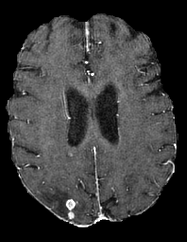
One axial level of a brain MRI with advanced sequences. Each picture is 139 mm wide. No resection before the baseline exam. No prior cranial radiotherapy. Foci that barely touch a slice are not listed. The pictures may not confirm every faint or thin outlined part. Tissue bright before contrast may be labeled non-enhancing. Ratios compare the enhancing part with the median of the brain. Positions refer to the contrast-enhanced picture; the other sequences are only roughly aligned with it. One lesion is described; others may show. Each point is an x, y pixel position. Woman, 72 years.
Post-contrast T1-weighted image.
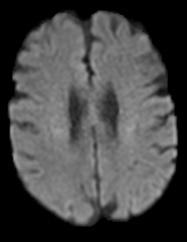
Diffusion-weighted image.
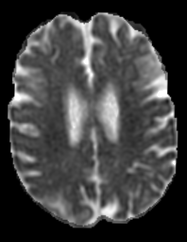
ADC map.
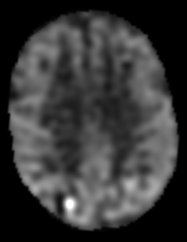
ASL perfusion image.
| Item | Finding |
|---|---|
| Lesion | metastasis in the right parieto-occipital region, 16 × 8 mm, small non-enhancing parts; (70, 204) |
| ADC | ratio 1.1 |
| Perfusion | ratio 2.6 |